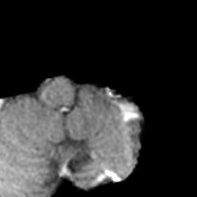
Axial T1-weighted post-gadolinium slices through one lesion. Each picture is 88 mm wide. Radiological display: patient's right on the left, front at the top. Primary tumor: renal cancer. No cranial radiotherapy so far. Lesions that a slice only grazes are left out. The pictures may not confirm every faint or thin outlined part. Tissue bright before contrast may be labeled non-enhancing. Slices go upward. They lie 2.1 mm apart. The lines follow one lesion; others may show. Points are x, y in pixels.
Slice 1: the lesion has no outline here.
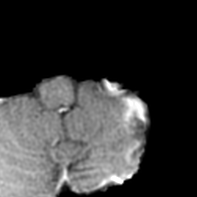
Slice 2: 10 × 6 mm, (129, 116).
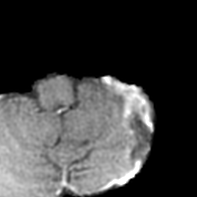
Slice 3: 12 × 10 mm, (130, 104).
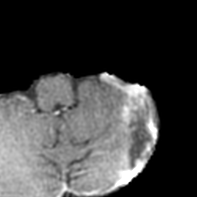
Slice 4: 16 × 10 mm, (134, 101).
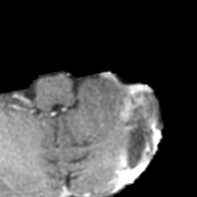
Slice 5: 15 × 9 mm in two parts, parts at (125, 111) and (143, 101).
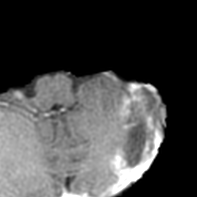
Slice 6: 6 × 5 mm, faint, (125, 117).
There is enhancement along the surgical cavity in the left cerebellar hemisphere. It extends over 16 mm in the axial plane and 10 mm in height; volume 0.52 mL.